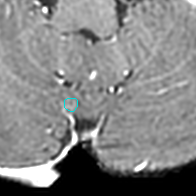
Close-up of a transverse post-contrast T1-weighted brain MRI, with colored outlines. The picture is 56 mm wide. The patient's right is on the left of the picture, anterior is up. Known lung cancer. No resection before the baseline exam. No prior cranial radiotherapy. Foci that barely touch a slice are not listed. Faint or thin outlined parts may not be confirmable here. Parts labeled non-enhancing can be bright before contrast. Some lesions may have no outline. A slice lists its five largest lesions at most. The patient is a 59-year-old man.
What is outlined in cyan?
In the cerebellum near the midline there is a faint lesion, 4 mm.